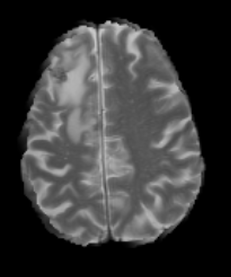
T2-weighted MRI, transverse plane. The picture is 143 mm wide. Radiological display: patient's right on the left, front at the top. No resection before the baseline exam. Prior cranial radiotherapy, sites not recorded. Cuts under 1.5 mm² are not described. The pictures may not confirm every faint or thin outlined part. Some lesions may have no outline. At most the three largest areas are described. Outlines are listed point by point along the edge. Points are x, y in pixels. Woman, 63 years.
- A lesion of 11 × 9 mm in the right frontal lobe has surrounding bright signal, in keeping with edema, over 63 × 30 mm. Extent of the bright signal: outline 79,43 87,45 90,60 90,69 85,74 85,93 80,106 85,113 94,114 98,125 95,130 97,140 84,140 73,144 68,136 68,112 60,107 62,81 53,81 58,79 62,74 61,70 56,66 62,63 58,53 60,49 72,48.
- Edema of 17 × 17 mm is seen at this level, with no outlined lesion in it. Extent of the bright signal: outline 163,200 177,201 178,203 187,206 187,214 182,217 179,223 170,223 163,221 162,218.
- Bright signal of 11 × 8 mm, edema or treatment change, lies around a 5 × 5 mm lesion in the paramedian parietal region. Extent of the bright signal: outline 117,197 129,201 122,212 109,206.